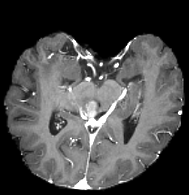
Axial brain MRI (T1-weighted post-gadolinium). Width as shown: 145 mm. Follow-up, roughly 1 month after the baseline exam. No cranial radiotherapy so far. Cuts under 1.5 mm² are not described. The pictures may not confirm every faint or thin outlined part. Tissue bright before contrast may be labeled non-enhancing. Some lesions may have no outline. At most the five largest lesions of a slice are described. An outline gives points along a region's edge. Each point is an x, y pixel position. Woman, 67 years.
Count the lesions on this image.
One: 16 × 11 mm in the posterior fossa, near the midline.
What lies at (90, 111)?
There is a metastasis in the posterior fossa, near the midline, measuring 16 × 11 mm.
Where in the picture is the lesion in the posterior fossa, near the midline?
Outline 90,100 94,100 95,102 97,102 97,115 94,118 92,118 91,120 88,120 85,117 84,111 85,110 85,104 89,102.